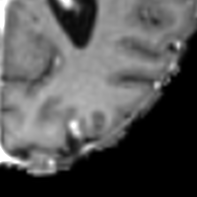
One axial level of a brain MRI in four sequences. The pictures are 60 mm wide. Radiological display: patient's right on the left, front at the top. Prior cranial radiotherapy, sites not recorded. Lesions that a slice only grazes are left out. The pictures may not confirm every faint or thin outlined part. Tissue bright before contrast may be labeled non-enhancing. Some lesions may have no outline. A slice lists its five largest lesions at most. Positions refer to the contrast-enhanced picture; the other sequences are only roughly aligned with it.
Contrast-enhanced T1-weighted image.
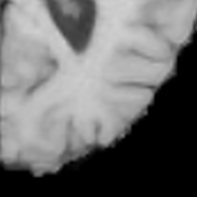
Pre-contrast T1-weighted image.
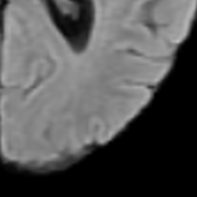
FLAIR image.
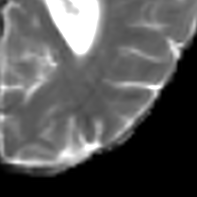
T2-weighted image.
- In the left parieto-occipital region there is an enhancing metastasis, 7 × 4 mm. There is no edema around it at this level.